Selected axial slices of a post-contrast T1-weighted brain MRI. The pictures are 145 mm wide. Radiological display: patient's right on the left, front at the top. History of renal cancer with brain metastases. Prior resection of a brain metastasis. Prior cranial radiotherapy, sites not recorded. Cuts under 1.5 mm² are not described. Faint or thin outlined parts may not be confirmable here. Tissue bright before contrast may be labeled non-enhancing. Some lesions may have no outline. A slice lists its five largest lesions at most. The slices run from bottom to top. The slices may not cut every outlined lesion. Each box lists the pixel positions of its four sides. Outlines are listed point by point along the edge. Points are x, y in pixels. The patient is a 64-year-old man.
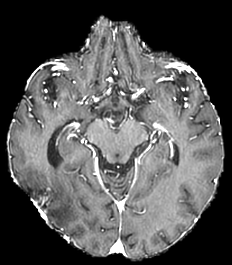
Slice 1: Enhancing tissue at the cavity margin in the right cerebral hemisphere, 12 × 8 mm in two parts, parts at box left=38, top=195, right=50, bottom=205 and box left=43, top=210, right=47, bottom=214; enhancement along the surgical cavity in the right temporal lobe, 3 mm, box left=47, top=187, right=50, bottom=191; surgical cavity in the right cerebral hemisphere, 19 × 11 mm; outline (43, 187) (46, 192) (45, 193) (46, 196) (41, 195) (39, 197) (39, 202) (43, 205) (46, 203) (48, 205) (49, 203) (49, 200) (53, 201) (47, 211) (42, 210) (26, 193) (27, 188) (31, 189) (34, 188) (37, 190).
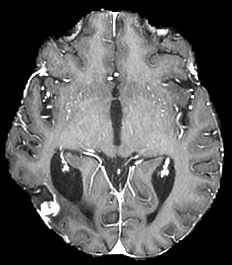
Slice 2: Enhancing tissue at the cavity margin in the right cerebral hemisphere, 24 × 15 mm in three parts, parts at box left=35, top=189, right=40, bottom=193 and outline (44, 183) (51, 187) (55, 192) (57, 196) (57, 202) (61, 206) (59, 214) (55, 217) (50, 215) (45, 216) (40, 211) (40, 205) (42, 202) (46, 202) (47, 207) (50, 210) (52, 208) (50, 203) (54, 199) (48, 192) (47, 187) and box left=45, top=217, right=49, bottom=221; surgical cavity in the right cerebral hemisphere, 22 × 16 mm; box left=24, top=184, right=54, bottom=210.
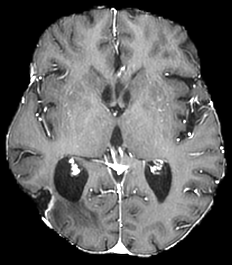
Slice 3: Enhancement along the surgical cavity in the right cerebral hemisphere, 21 × 14 mm in three parts, parts at outline (40, 192) (40, 195) (36, 198) (32, 197) (32, 195) (36, 195) and outline (52, 195) (55, 196) (55, 203) (54, 207) (47, 212) (48, 220) (45, 217) (45, 210) and box left=47, top=186, right=52, bottom=193; surgical cavity in the right cerebral hemisphere, 15 × 13 mm; box left=31, top=187, right=52, bottom=211.
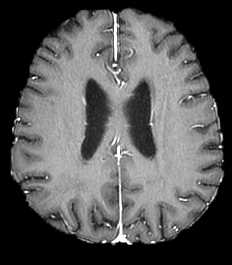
Slice 4: No lesion marked on this slice.
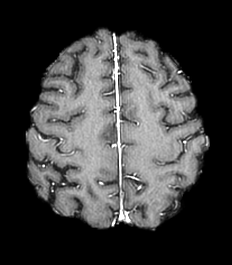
Slice 5: No metastasis is outlined at this level.
{"cavity": "in the right cerebral hemisphere, 22 × 16 mm, with 1.5 mL of enhancing tissue at its margin"}